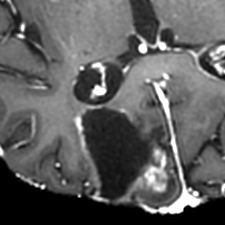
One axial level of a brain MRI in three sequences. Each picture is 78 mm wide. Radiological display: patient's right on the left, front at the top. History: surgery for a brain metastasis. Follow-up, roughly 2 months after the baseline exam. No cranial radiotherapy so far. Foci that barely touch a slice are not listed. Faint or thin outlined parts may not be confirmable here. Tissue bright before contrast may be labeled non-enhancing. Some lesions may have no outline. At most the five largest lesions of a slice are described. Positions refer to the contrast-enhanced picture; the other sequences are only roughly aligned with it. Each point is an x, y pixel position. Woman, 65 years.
Post-contrast T1-weighted image.
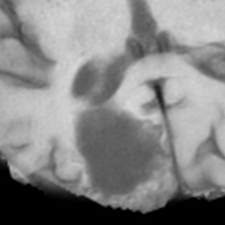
Pre-contrast T1-weighted image.
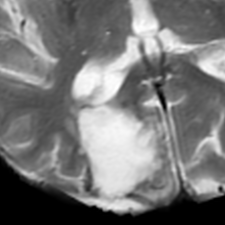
T2-weighted image.
Postoperative cavity in the right parieto-occipital region, 34 × 28 mm. T2/FLAIR-bright signal of 15 × 10 mm, edema or treatment change, borders it. Position: (118, 146). Enhancement along the surgical cavity in the right parieto-occipital region measures 41 × 18 mm in three parts. The same patch of bright signal touches it. Location in the picture: parts at (78, 115) and (90, 106) and (153, 176).